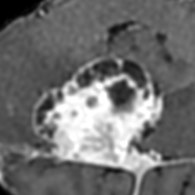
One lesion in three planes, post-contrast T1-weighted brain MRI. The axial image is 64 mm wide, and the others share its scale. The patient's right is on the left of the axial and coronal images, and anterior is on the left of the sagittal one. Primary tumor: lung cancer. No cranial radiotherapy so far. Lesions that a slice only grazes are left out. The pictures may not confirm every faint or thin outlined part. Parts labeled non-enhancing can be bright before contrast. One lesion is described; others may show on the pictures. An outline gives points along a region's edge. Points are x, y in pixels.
Axial: 44 × 37 mm, outline 109,55 145,64 158,84 162,117 152,139 133,143 122,168 60,158 34,132 34,104 83,64.
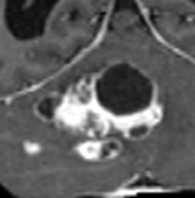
Coronal: 42 × 33 mm, outline 114,57 151,72 162,92 162,121 144,141 123,139 117,158 88,162 75,150 82,138 36,119 34,104.
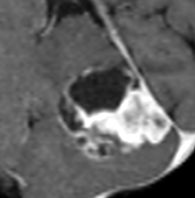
Sagittal: 39 × 33 mm, outline 101,64 134,70 169,116 173,125 157,147 92,162 62,130 55,107 64,85 73,72.
{"lesion": "enhancing metastasis in the medial cerebellum, mostly on the right", "size": "44 × 37 mm axial, 34 mm high, 20 mL", "non-enhancing core": "28%"}